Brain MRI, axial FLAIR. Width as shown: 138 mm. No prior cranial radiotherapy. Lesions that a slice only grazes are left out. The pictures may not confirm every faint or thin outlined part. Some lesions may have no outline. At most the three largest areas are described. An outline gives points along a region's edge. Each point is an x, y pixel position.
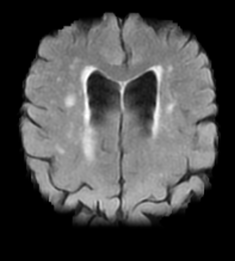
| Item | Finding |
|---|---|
| Edema 1 | 20 × 9 mm; outline (87, 130) (93, 131) (93, 136) (96, 141) (96, 150) (94, 153) (95, 160) (91, 164) (86, 161) (85, 156) (82, 153) (81, 136) |